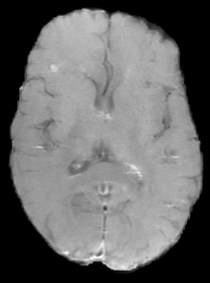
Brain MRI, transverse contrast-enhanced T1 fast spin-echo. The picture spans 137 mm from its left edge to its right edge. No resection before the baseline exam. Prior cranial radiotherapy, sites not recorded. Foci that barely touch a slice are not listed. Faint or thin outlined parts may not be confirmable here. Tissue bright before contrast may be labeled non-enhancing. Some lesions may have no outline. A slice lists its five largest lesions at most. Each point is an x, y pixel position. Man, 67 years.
An enhancing metastasis in the right frontal lobe measures 9 × 7 mm. It has a part labeled non-enhancing. Position: (54, 67).